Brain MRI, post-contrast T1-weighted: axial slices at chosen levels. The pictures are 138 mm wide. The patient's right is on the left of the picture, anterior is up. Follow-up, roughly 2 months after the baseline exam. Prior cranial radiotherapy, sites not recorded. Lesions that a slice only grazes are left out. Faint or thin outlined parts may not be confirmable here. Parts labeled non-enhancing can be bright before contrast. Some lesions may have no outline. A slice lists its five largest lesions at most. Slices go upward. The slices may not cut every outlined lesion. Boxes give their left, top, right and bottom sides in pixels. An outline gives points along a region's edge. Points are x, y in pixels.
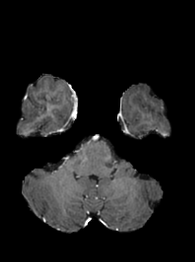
Slice 1: No lesion marked on this slice.
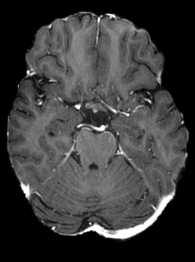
Slice 2: No metastasis is outlined at this level.
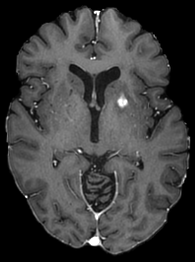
Slice 3: Enhancing lesion in the left deep gray matter, 12 × 9 mm, outline (121, 92) (124, 93) (129, 102) (129, 106) (124, 109) (119, 108) (116, 103) (116, 100) (120, 96).
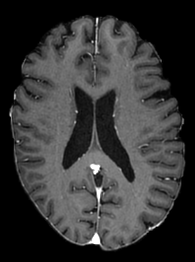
Slice 4: No metastasis recorded here.
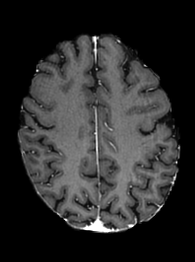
Slice 5: No metastasis recorded here.
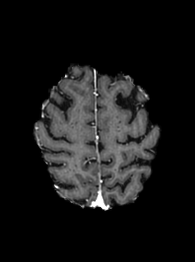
Slice 6: No metastasis is outlined at this level.
Findings: A single metastasis is outlined in the left deep gray matter: 12 × 9 mm, 0.37 mL.